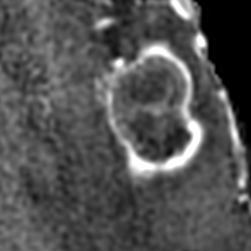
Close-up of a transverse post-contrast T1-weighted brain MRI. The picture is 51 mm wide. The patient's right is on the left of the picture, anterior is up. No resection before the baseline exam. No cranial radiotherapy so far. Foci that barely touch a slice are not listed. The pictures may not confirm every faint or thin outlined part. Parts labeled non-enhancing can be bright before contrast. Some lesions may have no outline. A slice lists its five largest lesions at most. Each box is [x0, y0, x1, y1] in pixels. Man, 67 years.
In the left cerebral hemisphere there is a ring-enhancing lesion, 29 × 25 mm. It enhances as a rim around a non-enhancing center. Position: box [94, 43, 201, 181].